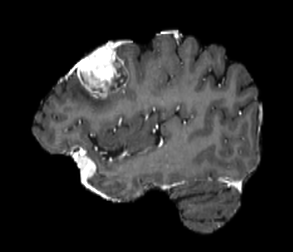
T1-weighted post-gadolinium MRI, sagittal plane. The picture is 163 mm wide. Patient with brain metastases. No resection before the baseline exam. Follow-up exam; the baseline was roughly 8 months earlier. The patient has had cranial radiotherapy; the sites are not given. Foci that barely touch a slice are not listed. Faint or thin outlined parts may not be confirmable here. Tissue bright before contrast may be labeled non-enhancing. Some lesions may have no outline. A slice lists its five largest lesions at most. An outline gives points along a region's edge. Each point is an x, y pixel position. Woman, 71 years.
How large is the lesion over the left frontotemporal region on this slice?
About 32 mm long and up to 10 mm thick.
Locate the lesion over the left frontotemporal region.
Outline (81, 148) (84, 148) (86, 154) (97, 164) (97, 173) (88, 183) (108, 198) (99, 197) (95, 192) (85, 188) (85, 186) (80, 183) (80, 170) (73, 159) (73, 154).